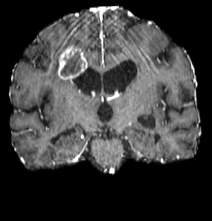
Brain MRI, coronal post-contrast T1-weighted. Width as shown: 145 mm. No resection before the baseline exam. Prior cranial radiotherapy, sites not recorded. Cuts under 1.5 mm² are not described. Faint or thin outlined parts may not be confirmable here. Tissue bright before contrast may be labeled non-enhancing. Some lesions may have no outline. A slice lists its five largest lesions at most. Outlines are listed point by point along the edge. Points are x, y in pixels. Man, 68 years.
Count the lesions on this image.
One: 26 × 21 mm in the right cerebral hemisphere.
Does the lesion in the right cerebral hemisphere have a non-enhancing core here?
Yes, a non-enhancing core is outlined in it.
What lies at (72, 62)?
There is a centrally non-enhancing metastasis in the right cerebral hemisphere, measuring 26 × 21 mm. It is ring-enhancing.